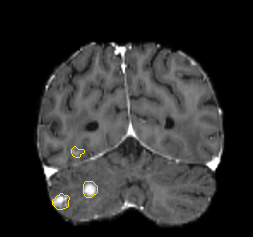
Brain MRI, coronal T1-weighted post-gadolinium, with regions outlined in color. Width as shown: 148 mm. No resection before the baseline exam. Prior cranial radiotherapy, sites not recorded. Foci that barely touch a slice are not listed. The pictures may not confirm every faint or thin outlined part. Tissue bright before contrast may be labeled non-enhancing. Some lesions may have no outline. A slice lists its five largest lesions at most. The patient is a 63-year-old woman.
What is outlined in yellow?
There is a metastasis in the right cerebellar hemisphere, measuring 10 × 9 mm. A poorly enhancing lesion in the right temporo-occipital region measures 7 × 6 mm. An enhancing lesion in the right cerebellar hemisphere measures 10 × 9 mm.